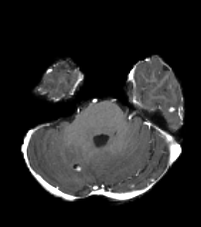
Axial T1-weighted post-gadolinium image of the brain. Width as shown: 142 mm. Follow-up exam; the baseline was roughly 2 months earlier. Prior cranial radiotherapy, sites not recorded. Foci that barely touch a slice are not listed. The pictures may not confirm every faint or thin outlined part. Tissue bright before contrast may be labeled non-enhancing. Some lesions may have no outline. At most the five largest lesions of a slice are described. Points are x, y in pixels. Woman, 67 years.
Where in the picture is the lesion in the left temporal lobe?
(172, 109).
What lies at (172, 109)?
An enhancing lesion in the left temporal lobe measures 5 × 5 mm.